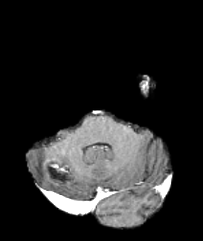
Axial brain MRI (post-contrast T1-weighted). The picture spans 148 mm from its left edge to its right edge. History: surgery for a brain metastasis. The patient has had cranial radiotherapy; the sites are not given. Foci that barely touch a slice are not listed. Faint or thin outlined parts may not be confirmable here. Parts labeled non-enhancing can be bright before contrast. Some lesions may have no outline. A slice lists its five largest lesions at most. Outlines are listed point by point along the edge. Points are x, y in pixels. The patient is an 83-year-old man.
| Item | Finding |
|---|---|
| Cavity | in the right cerebellar hemisphere, 23 × 17 mm; outline (52, 160) (58, 161) (62, 166) (67, 167) (71, 170) (74, 179) (72, 180) (70, 185) (56, 187) (49, 182) (49, 178) (46, 176) (46, 173) (49, 171) (45, 169) (45, 166) |
| Lesion 1 | enhancement along the surgical cavity in the right cerebellar hemisphere, 21 × 10 mm in three parts; parts at outline (48, 157) (50, 159) (54, 159) (56, 157) (60, 160) (61, 160) (62, 163) (60, 165) (60, 164) (57, 161) (53, 161) (52, 160) (51, 162) (51, 163) (49, 163) (47, 164) (46, 166) (44, 166) (45, 160) (47, 159) and outline (57, 164) (60, 168) (64, 167) (64, 168) (66, 170) (68, 170) (68, 171) (70, 172) (70, 175) (68, 175) (68, 173) (67, 172) (60, 171) (56, 169) (55, 168) (55, 165) and outline (66, 166) (69, 166) (70, 168) (68, 169) |